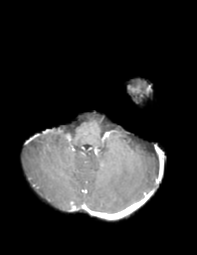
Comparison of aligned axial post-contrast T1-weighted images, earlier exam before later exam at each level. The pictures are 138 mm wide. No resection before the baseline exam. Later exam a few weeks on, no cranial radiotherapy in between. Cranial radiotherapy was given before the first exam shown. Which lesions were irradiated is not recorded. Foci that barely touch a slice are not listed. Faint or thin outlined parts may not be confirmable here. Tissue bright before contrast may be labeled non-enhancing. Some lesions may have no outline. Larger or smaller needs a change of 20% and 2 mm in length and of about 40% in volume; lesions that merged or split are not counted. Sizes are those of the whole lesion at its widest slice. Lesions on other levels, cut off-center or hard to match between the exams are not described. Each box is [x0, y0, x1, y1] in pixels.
Level 1, earlier: lesion in the right medial cerebellum, 7 mm, box [69, 200, 76, 210].
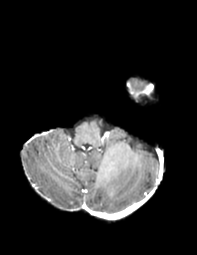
Level 1, later: the lesion in the right medial cerebellum has a volume of 0.02 mL, previously 0.06 mL, box [70, 201, 73, 204].
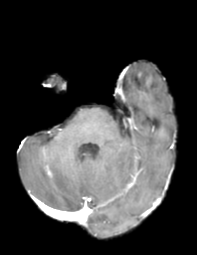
Level 2, earlier: lesion in the right cerebellar hemisphere, 12 mm.
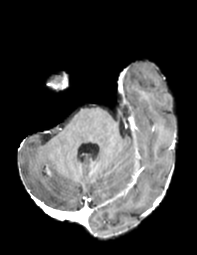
Level 2, later: the lesion in the right cerebellar hemisphere measures 10 mm, previously 12 mm (volume 0.14 to 0.09 mL).
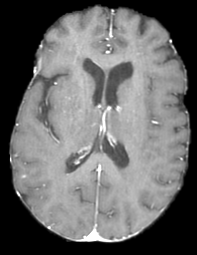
Level 3, earlier: lesion in the right temporoparietal region, 5 mm, box [20, 174, 27, 178].
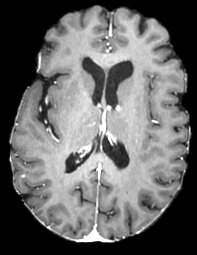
Level 3, later: the lesion in the right temporoparietal region measures 4 mm against 5 mm before (volume 0.04 to 0.03 mL), box [20, 173, 26, 177].
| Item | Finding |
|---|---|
| Lesions described | 3 |